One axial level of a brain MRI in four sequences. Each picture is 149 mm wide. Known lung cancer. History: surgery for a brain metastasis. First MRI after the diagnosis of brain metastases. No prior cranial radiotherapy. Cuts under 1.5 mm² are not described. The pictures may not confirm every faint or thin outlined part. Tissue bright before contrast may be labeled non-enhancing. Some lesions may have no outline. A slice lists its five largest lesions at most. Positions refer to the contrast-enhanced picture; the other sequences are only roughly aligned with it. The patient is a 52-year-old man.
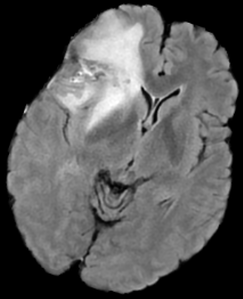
T2 FLAIR image.
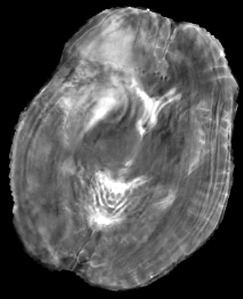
T2-weighted image.
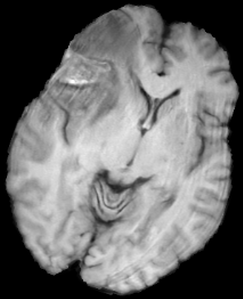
Unenhanced T1-weighted image.
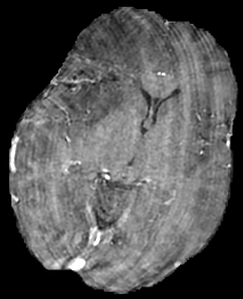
Contrast-enhanced T1-weighted image.
Postoperative cavity in the right fronto-insular region, 36 × 22 mm. T2/FLAIR-bright signal of 75 × 52 mm, edema or treatment change, borders it.